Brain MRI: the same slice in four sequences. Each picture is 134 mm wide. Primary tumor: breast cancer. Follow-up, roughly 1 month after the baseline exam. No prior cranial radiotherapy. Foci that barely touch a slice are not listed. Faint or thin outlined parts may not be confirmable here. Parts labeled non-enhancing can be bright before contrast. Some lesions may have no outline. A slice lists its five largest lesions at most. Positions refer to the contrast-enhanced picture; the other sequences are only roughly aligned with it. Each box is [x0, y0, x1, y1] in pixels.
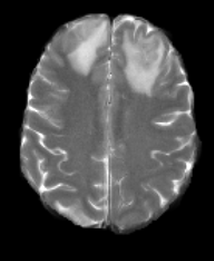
T2-weighted image.
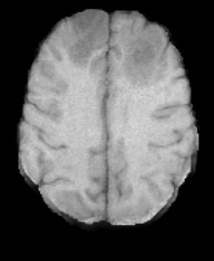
Pre-contrast T1-weighted image.
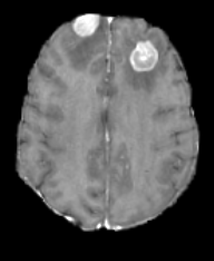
T1-weighted post-gadolinium image.
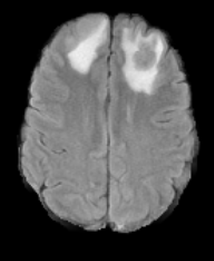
T2 FLAIR image.
- This slice shows two metastases.
- In the right frontal lobe there is a metastasis, 20 × 15 mm. Surrounding edema measures 39 × 24 mm on this slice. In the picture: box [72, 13, 100, 39].
- An enhancing metastasis, 21 × 18 mm, lies in the left frontal lobe. Bright T2/FLAIR signal (edema) of 45 × 32 mm surrounds it. Position: box [130, 40, 158, 71].